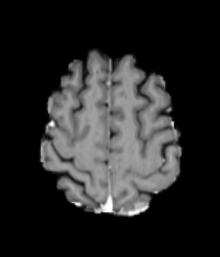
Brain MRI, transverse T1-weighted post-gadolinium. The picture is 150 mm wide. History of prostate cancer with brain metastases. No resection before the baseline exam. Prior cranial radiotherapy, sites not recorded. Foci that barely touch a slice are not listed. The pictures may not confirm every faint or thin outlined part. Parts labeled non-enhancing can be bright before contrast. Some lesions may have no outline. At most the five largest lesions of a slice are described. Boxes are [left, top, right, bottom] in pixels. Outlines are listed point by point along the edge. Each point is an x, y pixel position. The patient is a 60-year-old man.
Findings: There is a sheet-like enhancing lesion over the right frontoparietal region, measuring 29 mm from end to end in two parts. It is faint on this slice. Location in the picture: parts at box [41, 138, 47, 168] and box [45, 126, 49, 134]. Over the right frontal region there is a plaque-like enhancing deposit, 7 × 3 mm. Its enhancement is faint at this level. Position: box [48, 96, 52, 106]. A sheet-like enhancing lesion, 17 mm long and up to 4 mm thick, lies over the left cerebral hemisphere. Position: outline 145,206 149,206 149,208 146,210 145,212 139,213 137,215 126,216 127,213 130,212 131,210 136,210 140,208 143,208. A sheet-like enhancing lesion, 14 mm long and up to 4 mm thick, lies over the left frontoparietal region. Position: box [170, 121, 180, 140]. A sheet-like enhancing lesion, 5 mm, lies over the left frontoparietal region. It is faint on this slice. In the picture: box [178, 167, 180, 174].
Impression: Multiple brain metastases.